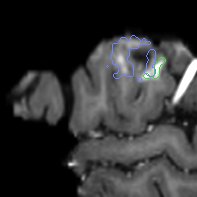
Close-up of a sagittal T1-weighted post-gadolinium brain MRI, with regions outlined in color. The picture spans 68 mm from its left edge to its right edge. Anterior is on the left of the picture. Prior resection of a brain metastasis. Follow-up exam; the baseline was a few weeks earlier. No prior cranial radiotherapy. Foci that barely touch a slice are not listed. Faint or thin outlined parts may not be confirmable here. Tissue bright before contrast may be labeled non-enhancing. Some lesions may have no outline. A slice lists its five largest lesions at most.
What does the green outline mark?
Over the right parietal region there is enhancing tissue at the cavity margin, 9 mm from end to end in two parts.
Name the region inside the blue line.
A resection cavity of 17 × 13 mm lies in the right frontoparietal region.